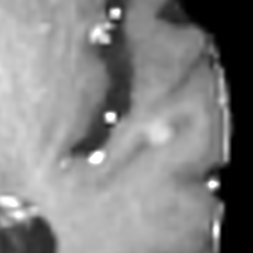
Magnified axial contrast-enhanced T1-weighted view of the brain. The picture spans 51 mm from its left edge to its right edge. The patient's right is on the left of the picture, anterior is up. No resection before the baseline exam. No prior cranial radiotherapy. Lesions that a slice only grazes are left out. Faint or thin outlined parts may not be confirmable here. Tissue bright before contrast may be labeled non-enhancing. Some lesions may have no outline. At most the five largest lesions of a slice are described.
Findings: A metastasis in the left temporal lobe measures 6 × 5 mm.
Impression: Enhancing lesion in the left temporal lobe.